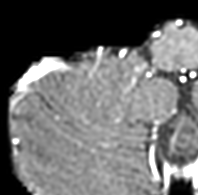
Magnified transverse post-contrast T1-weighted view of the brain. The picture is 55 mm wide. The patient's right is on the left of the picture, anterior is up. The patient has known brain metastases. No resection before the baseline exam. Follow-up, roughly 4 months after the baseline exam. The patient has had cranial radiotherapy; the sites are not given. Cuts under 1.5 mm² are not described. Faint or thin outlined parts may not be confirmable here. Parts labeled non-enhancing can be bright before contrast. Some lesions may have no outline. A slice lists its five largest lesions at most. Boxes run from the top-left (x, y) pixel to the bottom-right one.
A lesion, 2 mm, lies in the right cerebellar hemisphere. Its enhancement is faint at this level. In the picture: box (54, 114) to (59, 122).